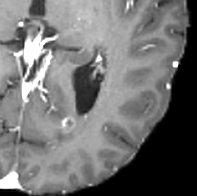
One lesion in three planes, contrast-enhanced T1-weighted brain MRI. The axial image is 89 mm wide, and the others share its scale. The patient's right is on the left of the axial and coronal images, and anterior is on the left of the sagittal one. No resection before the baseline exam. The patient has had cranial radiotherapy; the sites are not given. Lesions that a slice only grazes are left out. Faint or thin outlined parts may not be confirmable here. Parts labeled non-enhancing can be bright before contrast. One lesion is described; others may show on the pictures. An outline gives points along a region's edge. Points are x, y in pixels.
Axial: 8 × 8 mm, faint, outline (66, 117) (73, 117) (76, 120) (76, 128) (73, 132) (65, 133) (62, 131) (62, 119).
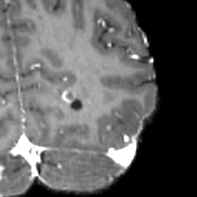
Coronal: 8 × 7 mm, outline (65, 88) (71, 88) (76, 92) (74, 102) (69, 105) (62, 102) (62, 91).
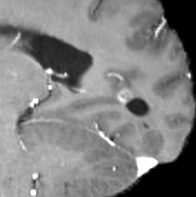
Sagittal: 8 × 8 mm, outline (122, 88) (128, 88) (133, 94) (126, 105) (122, 105) (117, 99) (117, 92).
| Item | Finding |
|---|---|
| Lesion | enhancing metastasis in the left occipital lobe |
| Size | 8 × 8 mm axial, 8 mm high, 0.15 mL |
| Non-enhancing core | 11% |